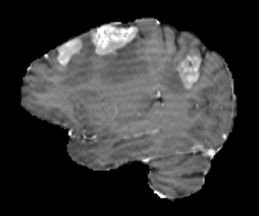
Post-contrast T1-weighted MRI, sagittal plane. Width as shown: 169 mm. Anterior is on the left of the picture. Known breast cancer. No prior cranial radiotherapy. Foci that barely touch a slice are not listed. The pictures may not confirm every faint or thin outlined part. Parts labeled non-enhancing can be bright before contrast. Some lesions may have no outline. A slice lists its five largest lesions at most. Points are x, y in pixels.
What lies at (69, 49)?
An enhancing metastasis, 26 × 14 mm, lies in the left frontal lobe.
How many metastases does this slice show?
Three: 26 × 14 mm in the left frontal lobe, 32 × 22 mm in the left frontal lobe and 25 × 16 mm in the left parietal lobe.